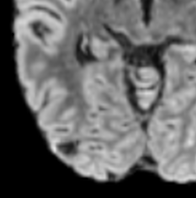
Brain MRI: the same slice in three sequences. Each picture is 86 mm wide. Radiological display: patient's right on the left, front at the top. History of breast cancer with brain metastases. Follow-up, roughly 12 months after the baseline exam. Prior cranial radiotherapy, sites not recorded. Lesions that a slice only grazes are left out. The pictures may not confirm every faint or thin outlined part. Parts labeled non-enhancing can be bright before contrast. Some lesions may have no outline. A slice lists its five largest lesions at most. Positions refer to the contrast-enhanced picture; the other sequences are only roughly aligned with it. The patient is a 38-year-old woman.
T2 FLAIR image.
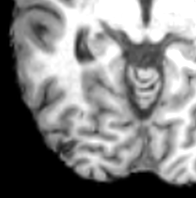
Unenhanced T1-weighted image.
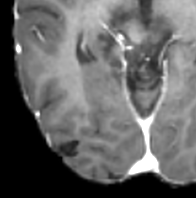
T1-weighted post-gadolinium image.
{"cavity": "in the right occipital lobe, 12 × 8 mm"}